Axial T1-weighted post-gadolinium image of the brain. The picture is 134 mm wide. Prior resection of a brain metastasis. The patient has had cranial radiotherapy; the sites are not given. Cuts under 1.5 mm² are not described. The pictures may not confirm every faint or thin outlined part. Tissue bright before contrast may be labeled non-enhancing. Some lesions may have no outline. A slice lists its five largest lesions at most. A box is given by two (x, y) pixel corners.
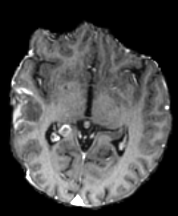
- A resection cavity of 34 × 29 mm lies in the right temporoparietal region. Position: box (7, 89)-(45, 133).
- Enhancement along the surgical cavity in the right temporal lobe measures 13 × 6 mm. In the picture: box (12, 102)-(23, 116).
- Enhancement along the surgical cavity, 14 × 7 mm, lies in the right frontotemporal region. In the picture: box (16, 87)-(33, 96).
- In the right cerebral hemisphere there is an enhancing nodule, 10 × 10 mm. Its center does not enhance. In the picture: box (59, 125)-(72, 137).